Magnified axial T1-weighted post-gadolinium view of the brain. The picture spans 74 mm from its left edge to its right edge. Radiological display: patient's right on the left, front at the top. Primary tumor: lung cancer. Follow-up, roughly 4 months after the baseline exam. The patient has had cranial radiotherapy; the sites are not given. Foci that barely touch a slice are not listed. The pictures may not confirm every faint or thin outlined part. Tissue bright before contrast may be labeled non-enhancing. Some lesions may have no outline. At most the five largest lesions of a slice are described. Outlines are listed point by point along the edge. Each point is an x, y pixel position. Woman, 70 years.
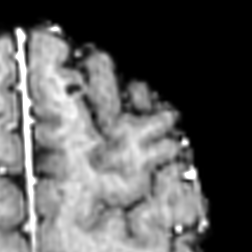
In the left frontal lobe there is an enhancing metastasis, 8 × 7 mm. A rim of enhancement surrounds a non-enhancing core. Position: outline 62,80 82,81 82,92 73,101 61,96 59,82.